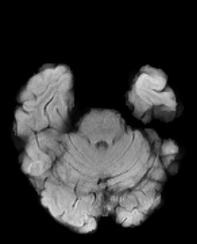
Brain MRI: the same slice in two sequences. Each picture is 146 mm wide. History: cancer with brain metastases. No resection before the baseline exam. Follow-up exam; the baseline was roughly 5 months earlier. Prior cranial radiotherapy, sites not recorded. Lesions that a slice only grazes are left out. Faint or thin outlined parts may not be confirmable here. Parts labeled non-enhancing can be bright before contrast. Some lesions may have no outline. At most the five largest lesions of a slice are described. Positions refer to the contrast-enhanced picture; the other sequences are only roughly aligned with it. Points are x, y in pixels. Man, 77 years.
FLAIR image.
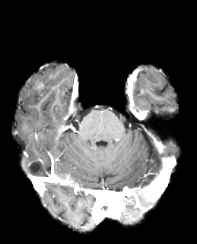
T1-weighted post-gadolinium image.
Findings: A resection cavity of 10 × 10 mm lies in the right temporal lobe. Position: (36, 166). There is enhancement along the surgical cavity in the right temporal lobe, measuring 12 × 6 mm in two parts. Location in the picture: parts at (30, 163) and (39, 159).
Impression: Enhancement along the surgical cavity in the right temporal lobe.